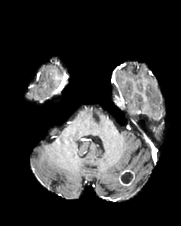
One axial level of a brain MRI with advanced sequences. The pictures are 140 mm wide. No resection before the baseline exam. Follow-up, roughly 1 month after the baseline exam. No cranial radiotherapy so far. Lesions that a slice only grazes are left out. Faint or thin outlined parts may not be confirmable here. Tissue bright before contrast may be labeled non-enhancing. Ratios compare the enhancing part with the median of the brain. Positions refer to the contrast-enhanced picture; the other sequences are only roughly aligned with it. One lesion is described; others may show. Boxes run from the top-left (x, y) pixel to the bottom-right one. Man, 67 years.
Contrast-enhanced T1-weighted image.
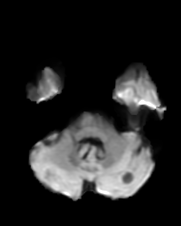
Diffusion-weighted image.
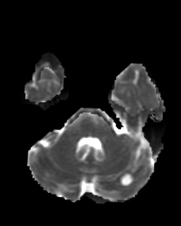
ADC map.
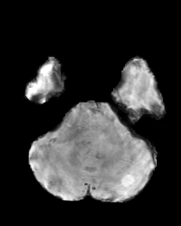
Susceptibility-weighted image.
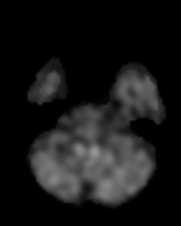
ASL perfusion image.
- A ring-enhancing metastasis in the left cerebellar hemisphere measures 15 × 12 mm. It enhances as a rim around a non-enhancing center. Position: box (118, 169) to (135, 187).
- The ADC of the enhancing part is about 1.6 times that of brain.
- There is no marked susceptibility signal loss in it.
- The ASL signal of the enhancing part is about 1.0 times that of brain.